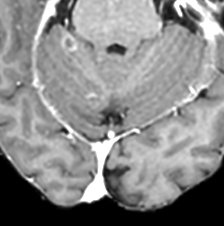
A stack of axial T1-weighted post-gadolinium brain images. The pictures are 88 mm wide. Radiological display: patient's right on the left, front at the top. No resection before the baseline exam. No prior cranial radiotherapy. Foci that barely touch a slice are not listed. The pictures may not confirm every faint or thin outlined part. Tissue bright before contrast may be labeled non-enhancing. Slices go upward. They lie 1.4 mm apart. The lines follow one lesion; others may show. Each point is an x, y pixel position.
Slice 1: the lesion has no outline here.
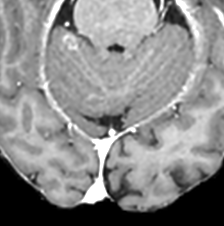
Slice 2: the lesion has no outline here.
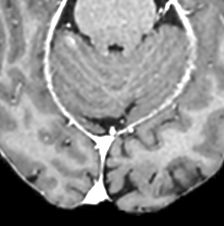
Slice 3: 4 mm, faint, (152, 177).
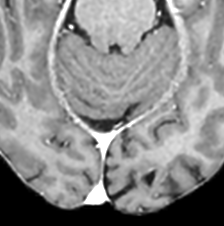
Slice 4: 9 × 8 mm, with a non-enhancing core, (148, 178).
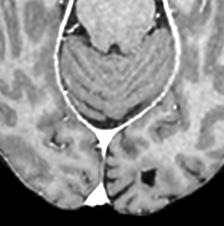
Slice 5: 10 × 9 mm, with a non-enhancing core, (148, 176).
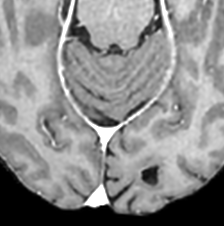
Slice 6: 10 × 9 mm, with a non-enhancing core, (148, 175).
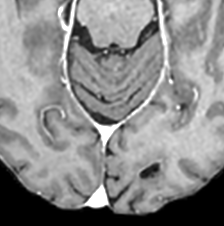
Slice 7: 12 × 7 mm, with a non-enhancing core, (150, 170).
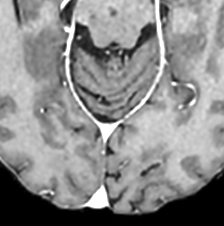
Slice 8: 12 × 5 mm, with a non-enhancing core, (152, 166).
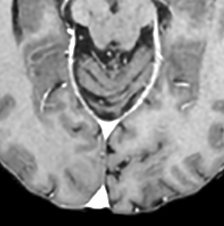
Slice 9: 6 × 4 mm, faint, (153, 165).
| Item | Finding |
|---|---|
| Lesion | largely non-enhancing lesion in the left occipital lobe |
| Size | 12 × 7 mm axial, 10 mm high, 0.39 mL |
| Non-enhancing core | 59% |